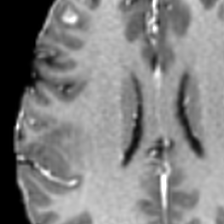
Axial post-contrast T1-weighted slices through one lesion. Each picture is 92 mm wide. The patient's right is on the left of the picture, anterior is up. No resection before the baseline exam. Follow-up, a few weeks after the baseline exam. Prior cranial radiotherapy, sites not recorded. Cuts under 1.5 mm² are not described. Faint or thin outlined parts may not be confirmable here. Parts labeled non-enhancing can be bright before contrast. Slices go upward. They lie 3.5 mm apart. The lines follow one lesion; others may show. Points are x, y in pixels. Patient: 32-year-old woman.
Slice 1: the lesion has no outline here.
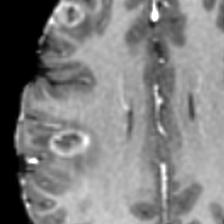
Slice 2: 19 × 12 mm, with a non-enhancing core, (67, 143).
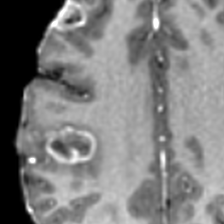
Slice 3: 22 × 17 mm, with a non-enhancing core, (69, 146).
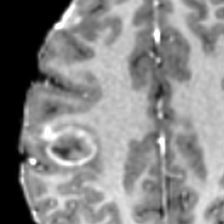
Slice 4: 25 × 18 mm, with a non-enhancing core, (70, 146).
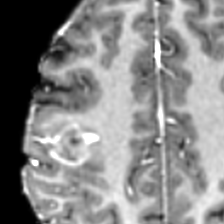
Slice 5: 23 × 18 mm, with a non-enhancing core, (70, 146).
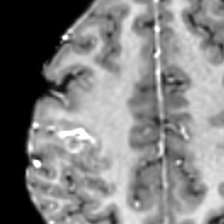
Slice 6: 16 × 13 mm, with a non-enhancing core, (72, 142).
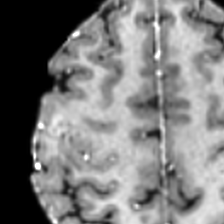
Slice 7: 10 × 7 mm, (53, 128).
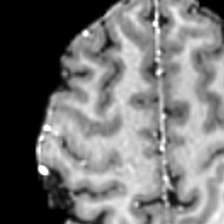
Slice 8: 6 × 5 mm, faint, (56, 128).
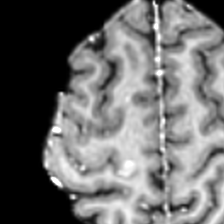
Slice 9: the lesion has no outline here.
The images show an enhancing mass in the right frontoparietal region. It measures 25 × 18 mm in the axial plane and 26 mm in total height, with a volume of 4.1 mL. About 29% of the lesion does not enhance.